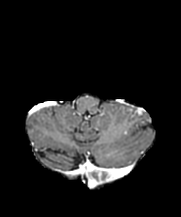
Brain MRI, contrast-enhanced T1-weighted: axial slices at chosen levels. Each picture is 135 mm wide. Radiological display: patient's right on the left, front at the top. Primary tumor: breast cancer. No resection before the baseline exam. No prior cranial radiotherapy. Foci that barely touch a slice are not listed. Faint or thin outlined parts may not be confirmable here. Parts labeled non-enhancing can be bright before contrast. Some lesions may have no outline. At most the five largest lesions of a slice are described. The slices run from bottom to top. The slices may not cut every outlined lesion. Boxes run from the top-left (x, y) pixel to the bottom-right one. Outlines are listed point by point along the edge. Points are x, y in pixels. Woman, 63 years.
Slice 1: Metastasis in the right cerebellar hemisphere, 2 mm; sheet-like enhancing lesion over the left cerebral hemisphere, 24 mm long and up to 7 mm thick; metastasis in the left cerebellar hemisphere, 3 mm; enhancing metastasis in the left cerebellar hemisphere, 2 mm; enhancing nodule in the left cerebellar hemisphere, 5 × 4 mm.
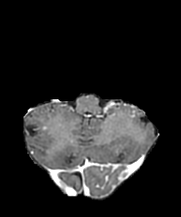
Slice 2: Metastasis in the right cerebellar hemisphere, 3 mm; sheet-like enhancing lesion over the left cerebral hemisphere, 23 mm from end to end in six parts; metastatic lesion in the left cerebellar hemisphere, 12 × 5 mm in two parts.
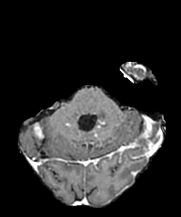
Slice 3: Enhancing metastasis in the right posterior fossa, 13 × 7 mm; enhancing metastasis in the posterior fossa, near the midline, 29 × 13 mm in four parts; plaque-like enhancing deposit over the left cerebral hemisphere, 95 mm from end to end in 14 parts.
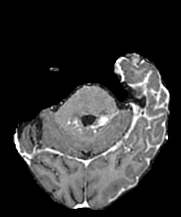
Slice 4: Enhancing metastasis in the posterior fossa, near the midline, 39 × 14 mm in four parts; thin, surface-based enhancing metastasis over the left cerebral hemisphere, 109 mm from end to end in 19 parts; metastatic lesion at the surface of the left temporal region, 4 mm; metastatic lesion in the left temporal region, 2 mm; lesion in the left temporal lobe, 3 mm, box (152, 137) to (155, 141) (six outlined lesions in all).
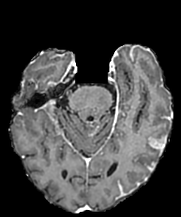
Slice 5: Metastatic lesion in the right temporal lobe, 7 × 3 mm; thin, surface-based enhancing metastasis over the right temporal region, 9 × 4 mm; enhancing mass in the posterior fossa, near the midline, 11 × 8 mm in two parts; thin, surface-based enhancing metastasis over the left cerebral hemisphere, 116 mm from end to end in 12 parts; enhancing nodule in the left temporal region, 4 mm (six outlined lesions in all).
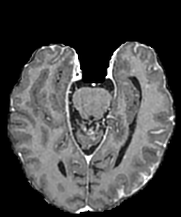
Slice 6: Enhancing metastasis in the right temporal lobe, 5 mm; plaque-like enhancing deposit over the right temporal region, 6 × 3 mm; metastatic lesion in the right temporal region, 6 × 2 mm; thin, surface-based enhancing metastasis over the left cerebral hemisphere, 121 mm from end to end in 11 parts; metastasis in the left temporal lobe, 8 × 3 mm (ten outlined lesions in all).
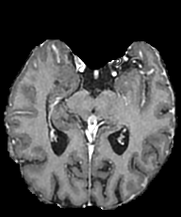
Slice 7: Metastasis in the right temporal lobe, 2 mm; enhancing lesion in the right temporal lobe, 14 × 4 mm; plaque-like enhancing deposit over the left cerebral hemisphere, 115 mm from end to end in 11 parts; enhancing metastasis in the left temporal lobe, 4 mm; metastasis in the left temporal lobe, 27 × 10 mm in three parts.
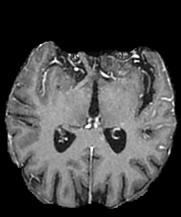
Slice 8: Enhancing lesion in the right temporal lobe, 2 mm; lesion in the right deep gray matter, 2 mm, box (74, 122) to (77, 124); thin, surface-based enhancing metastasis over the left cerebral hemisphere, 68 mm from end to end in seven parts; enhancing lesion in the left temporoparietal region, 4 mm; sheet-like enhancing lesion over the left temporal region, 12 mm from end to end in two parts.
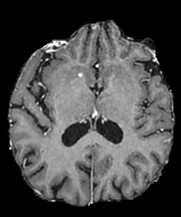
Slice 9: Enhancing lesion in the right deep gray matter, 4 mm; enhancing lesion at the surface of the paramedian frontal region, 6 × 5 mm.
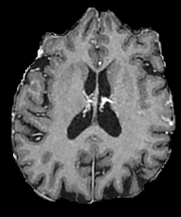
Slice 10: Enhancing lesion in the right frontotemporal region, 2 mm; enhancing metastasis in the left frontoparietal region, 20 × 8 mm in two parts.
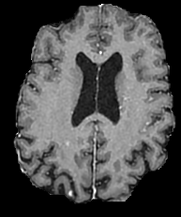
Slice 11: Poorly enhancing lesion in the right frontoparietal region, 3 mm, box (66, 141) to (70, 145); enhancing lesion in the right parietal lobe, 4 mm; metastasis in the left frontoparietal region, 8 × 2 mm in two parts; enhancing nodule in the left frontal lobe, 2 mm.
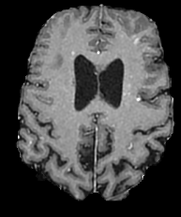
Slice 12: Metastasis in the right fronto-insular region, 4 mm; lesion in the left frontal lobe, 2 mm, box (121, 35) to (124, 37); metastasis in the left frontoparietal region, 3 mm; enhancing metastasis in the left frontal lobe, 6 × 4 mm; enhancing lesion in the left frontal lobe, 4 mm (six outlined lesions in all).
Findings: Outlined metastases on these slices: 46. The largest by volume lies over the left cerebral hemisphere and measures 121 × 40 mm.
Impression: Multiple brain metastases.